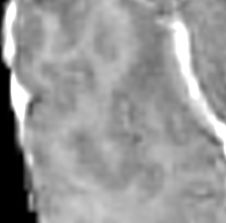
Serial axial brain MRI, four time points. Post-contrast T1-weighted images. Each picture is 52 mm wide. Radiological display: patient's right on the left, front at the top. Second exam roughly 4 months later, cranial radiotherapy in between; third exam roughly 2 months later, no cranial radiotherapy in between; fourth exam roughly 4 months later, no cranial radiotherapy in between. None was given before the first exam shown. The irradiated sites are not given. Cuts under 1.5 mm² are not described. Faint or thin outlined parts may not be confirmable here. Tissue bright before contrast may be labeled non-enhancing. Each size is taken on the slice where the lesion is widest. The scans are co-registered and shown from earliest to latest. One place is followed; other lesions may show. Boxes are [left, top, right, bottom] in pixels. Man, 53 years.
First exam: no lesion outlined at this place.
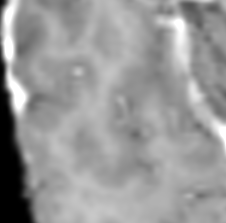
Second exam: no lesion outlined at this place.
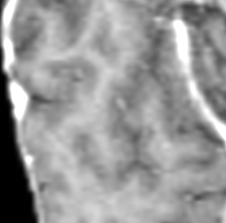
Third exam: no lesion outlined at this place.
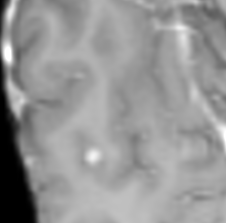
Fourth exam: 5 mm, 0.04 mL, box [84, 148, 103, 164].
Findings: Target: a lesion in the right temporo-occipital region. On the second exam, it has no outline yet. On the third exam, it has no outline yet. On the fourth exam, it was not there before and measures 5 mm.
Impression: New lesion in the right temporo-occipital region.